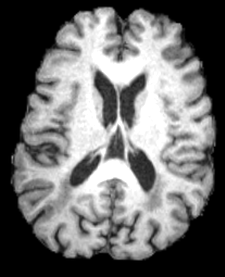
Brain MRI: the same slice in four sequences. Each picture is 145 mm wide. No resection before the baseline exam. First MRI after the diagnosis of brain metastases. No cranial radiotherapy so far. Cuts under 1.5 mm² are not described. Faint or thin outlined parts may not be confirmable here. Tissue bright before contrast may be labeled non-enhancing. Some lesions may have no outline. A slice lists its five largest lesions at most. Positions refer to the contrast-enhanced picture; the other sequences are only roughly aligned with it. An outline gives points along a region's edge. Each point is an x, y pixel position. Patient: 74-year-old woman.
Unenhanced T1-weighted image.
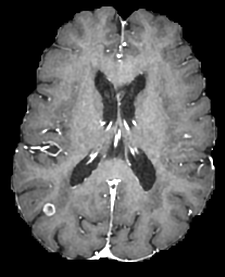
T1-weighted post-gadolinium image.
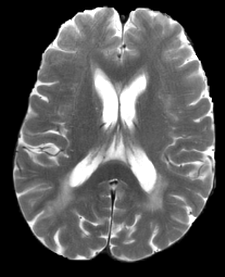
T2-weighted image.
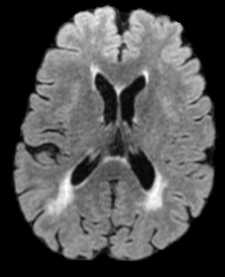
FLAIR image.
- An enhancing nodule, 10 × 9 mm, lies in the right parieto-occipital region. Its center does not enhance. Surrounding edema measures 24 × 14 mm on this slice. In the picture: outline 46,203 53,203 55,205 57,211 53,216 46,216 44,214 42,209.